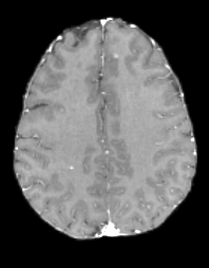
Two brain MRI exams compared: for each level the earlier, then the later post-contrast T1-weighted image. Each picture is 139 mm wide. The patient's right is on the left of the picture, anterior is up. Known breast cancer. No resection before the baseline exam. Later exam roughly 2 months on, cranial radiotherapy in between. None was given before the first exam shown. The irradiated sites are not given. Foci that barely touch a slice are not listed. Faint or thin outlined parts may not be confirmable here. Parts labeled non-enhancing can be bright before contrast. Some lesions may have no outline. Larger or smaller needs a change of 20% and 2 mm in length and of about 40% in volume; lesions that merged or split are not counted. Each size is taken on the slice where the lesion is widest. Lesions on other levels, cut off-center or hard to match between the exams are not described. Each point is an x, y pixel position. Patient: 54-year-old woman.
Level 1, earlier: lesion in the left frontal lobe, 4 mm, faint, (115, 55).
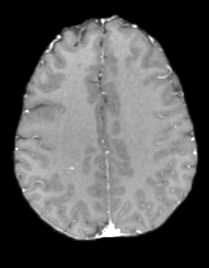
Level 1, later: the lesion in the left frontal lobe is not outlined any more (4 mm before).
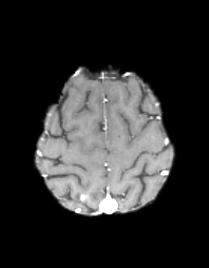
Level 2, earlier: lesion in the right parietal lobe, 10 mm, (79, 196).
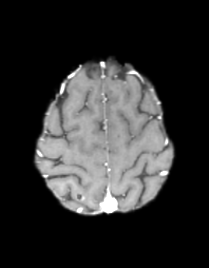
Level 2, later: the lesion in the right parietal lobe has shrunk from 10 to 8 mm, (78, 196).
- Among the lesions described: one smaller and one no longer outlined.